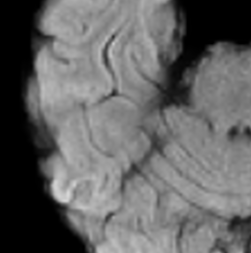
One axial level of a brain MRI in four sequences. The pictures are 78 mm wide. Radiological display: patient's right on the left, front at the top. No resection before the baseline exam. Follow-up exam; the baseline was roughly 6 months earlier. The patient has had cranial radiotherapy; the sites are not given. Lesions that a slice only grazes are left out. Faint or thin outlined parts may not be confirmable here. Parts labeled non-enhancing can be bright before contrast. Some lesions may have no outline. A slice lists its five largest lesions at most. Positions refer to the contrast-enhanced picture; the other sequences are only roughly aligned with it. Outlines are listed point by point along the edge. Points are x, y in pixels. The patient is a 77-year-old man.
T2 FLAIR image.
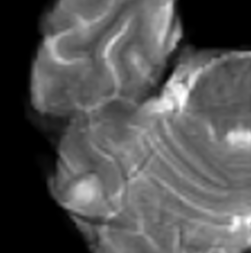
T2-weighted image.
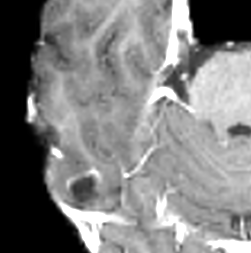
T1-weighted post-gadolinium image.
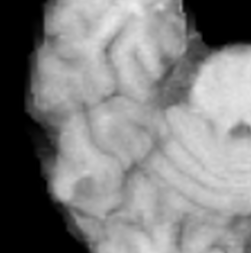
Pre-contrast T1-weighted image.
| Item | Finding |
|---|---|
| Cavity | in the right temporal lobe, 9 × 8 mm; outline (85, 177) (92, 179) (95, 186) (92, 189) (96, 195) (91, 200) (78, 202) (69, 188) |
| Lesion 1 | enhancing tissue at the cavity margin in the right temporal lobe, 12 mm long and up to 4 mm thick; outline (92, 168) (103, 174) (103, 186) (98, 191) (92, 190) (94, 186) (90, 178) (78, 180) (74, 186) (67, 189) (67, 180) (69, 178) |